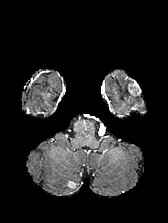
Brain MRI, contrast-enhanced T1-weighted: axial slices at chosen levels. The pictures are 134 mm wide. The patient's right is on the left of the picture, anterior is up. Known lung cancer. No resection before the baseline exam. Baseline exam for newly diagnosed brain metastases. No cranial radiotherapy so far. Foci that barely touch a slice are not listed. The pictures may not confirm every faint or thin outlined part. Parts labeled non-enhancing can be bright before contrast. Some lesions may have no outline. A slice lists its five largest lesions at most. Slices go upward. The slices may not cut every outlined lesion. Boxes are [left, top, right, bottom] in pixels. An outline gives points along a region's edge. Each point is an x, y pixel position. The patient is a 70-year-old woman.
Slice 1: Enhancing nodule in the right cerebellar hemisphere, 9 × 7 mm; enhancing lesion in the left temporal lobe, 13 × 10 mm.
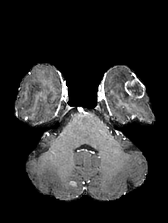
Slice 2: Enhancing metastasis in the right cerebellar hemisphere, 5 × 4 mm; enhancing metastasis in the left temporal lobe, 20 × 16 mm.
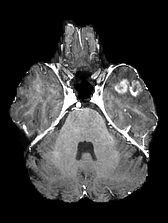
Slice 3: Enhancing metastasis in the left temporal lobe, 24 × 14 mm.
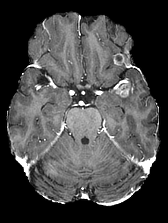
Slice 4: Enhancing nodule in the left frontal lobe, 11 × 11 mm; enhancing metastasis in the left temporal lobe, 13 × 10 mm.
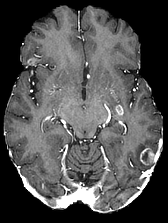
Slice 5: Enhancing metastasis in the right frontal lobe, 8 × 7 mm; enhancing lesion in the left cerebral hemisphere, 10 × 7 mm; enhancing lesion in the left temporal lobe, 15 × 12 mm.
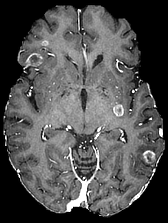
Slice 6: Enhancing lesion in the right frontal lobe, 16 × 12 mm; enhancing metastasis in the right frontal lobe, 7 × 6 mm; enhancing lesion in the left cerebral hemisphere, 11 × 10 mm; enhancing metastasis in the left temporal lobe, 12 × 11 mm.
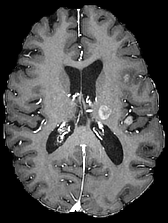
Slice 7: Enhancing lesion in the left deep gray matter, 13 × 12 mm; faint lesion in the left frontal lobe, 8 × 5 mm, (126, 77); enhancing lesion in the left cerebral hemisphere, 8 × 6 mm.
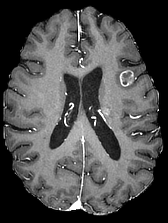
Slice 8: Enhancing metastasis in the left deep gray matter, 7 × 6 mm; metastasis in the left frontal lobe, 15 × 13 mm.
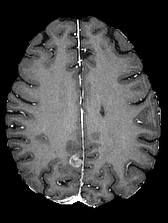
Slice 9: Enhancing metastasis in the right parietal lobe, 12 × 10 mm.
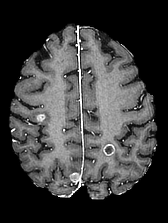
Slice 10: Metastasis in the right frontoparietal region, 9 × 7 mm; enhancing nodule in the right parieto-occipital region, 9 × 9 mm; enhancing nodule in the left parietal lobe, 11 × 10 mm.
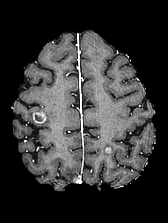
Slice 11: Enhancing lesion in the right frontoparietal region, 12 × 10 mm; enhancing nodule in the right parieto-occipital region, 6 × 4 mm; enhancing nodule in the left parietal lobe, 6 × 6 mm.
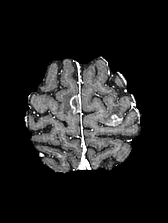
Slice 12: Metastasis in the right frontoparietal region, 16 × 10 mm; metastatic lesion in the left frontoparietal region, 15 × 10 mm.
Findings: Number of metastases: 16; total tumor volume 14 mL. The largest by volume, 24 × 14 mm, is in the left temporal lobe. Supratentorial: 15; infratentorial: one.
Impression: Multiple brain metastases.